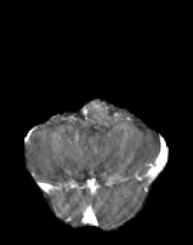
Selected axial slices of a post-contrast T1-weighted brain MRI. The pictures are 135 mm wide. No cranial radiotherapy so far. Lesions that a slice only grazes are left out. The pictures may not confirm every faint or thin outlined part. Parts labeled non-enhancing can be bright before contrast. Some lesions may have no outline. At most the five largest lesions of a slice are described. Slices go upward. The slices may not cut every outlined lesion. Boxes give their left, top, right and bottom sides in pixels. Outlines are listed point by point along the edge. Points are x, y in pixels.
Slice 1: No metastasis is outlined at this level.
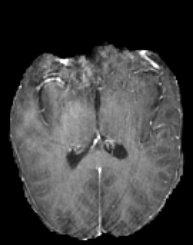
Slice 2: No metastasis recorded here.
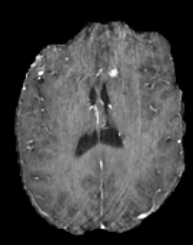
Slice 3: Enhancing metastasis in the left cerebral hemisphere, 8 × 8 mm, outline (114, 66) (116, 66) (117, 71) (119, 74) (117, 75) (117, 77) (110, 77) (109, 74) (107, 73) (110, 69) (112, 69).
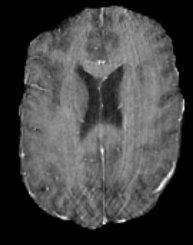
Slice 4: No metastasis recorded here.
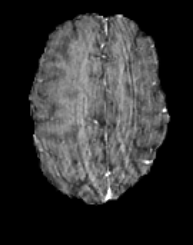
Slice 5: No metastasis recorded here.
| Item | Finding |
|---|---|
| Metastasis | single, 8 × 8 mm in the left cerebral hemisphere, 0.21 mL |